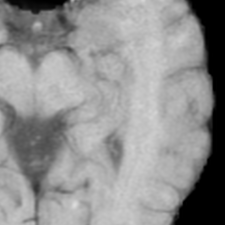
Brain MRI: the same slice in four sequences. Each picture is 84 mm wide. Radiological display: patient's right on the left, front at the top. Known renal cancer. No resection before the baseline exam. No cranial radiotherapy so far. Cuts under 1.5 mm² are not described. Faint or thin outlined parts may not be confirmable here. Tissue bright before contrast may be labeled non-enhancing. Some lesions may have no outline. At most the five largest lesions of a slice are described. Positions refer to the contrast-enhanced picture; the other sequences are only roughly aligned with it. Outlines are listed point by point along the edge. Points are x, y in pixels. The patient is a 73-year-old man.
Pre-contrast T1-weighted image.
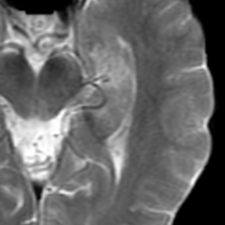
T2-weighted image.
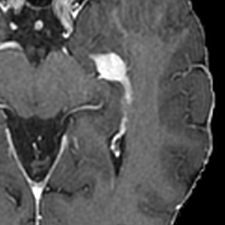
Post-contrast T1-weighted image.
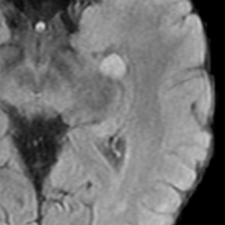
FLAIR image.
- There is an enhancing metastasis in the left cerebral hemisphere, measuring 14 × 11 mm. Location in the picture: outline (107, 52) (115, 52) (125, 62) (127, 75) (124, 80) (105, 80) (98, 74) (94, 58).